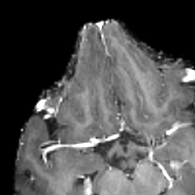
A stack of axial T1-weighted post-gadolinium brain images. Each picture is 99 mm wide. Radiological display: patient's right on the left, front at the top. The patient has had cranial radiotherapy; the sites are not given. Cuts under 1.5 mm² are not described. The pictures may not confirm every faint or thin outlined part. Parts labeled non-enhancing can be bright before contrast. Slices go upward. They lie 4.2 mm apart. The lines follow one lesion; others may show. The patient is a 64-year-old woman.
Slice 1: the lesion has no outline here.
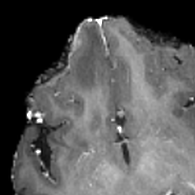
Slice 2: 8 × 5 mm.
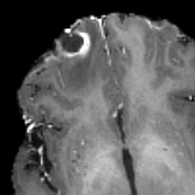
Slice 3: 20 × 15 mm, with a non-enhancing core.
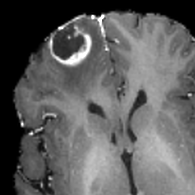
Slice 4: 24 × 20 mm, with a non-enhancing core.
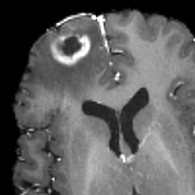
Slice 5: 22 × 20 mm, with a non-enhancing core.
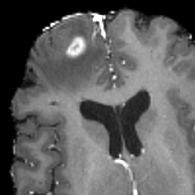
Slice 6: 12 × 9 mm.
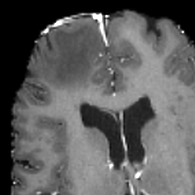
Slice 7: the lesion has no outline here.
There is a centrally non-enhancing metastasis in the right frontal lobe. It measures 24 × 20 mm in the axial plane and 20 mm in total height, with a volume of 4.0 mL. The non-enhancing core makes up 37% of its volume.